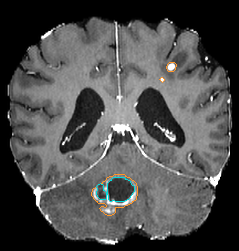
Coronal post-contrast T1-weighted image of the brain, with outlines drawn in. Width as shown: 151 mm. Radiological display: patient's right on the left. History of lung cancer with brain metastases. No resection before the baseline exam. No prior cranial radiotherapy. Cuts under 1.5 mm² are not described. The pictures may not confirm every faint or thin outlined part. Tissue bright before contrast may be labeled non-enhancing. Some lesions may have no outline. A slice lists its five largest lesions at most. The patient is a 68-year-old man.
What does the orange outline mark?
A centrally non-enhancing metastasis, 29 × 25 mm, lies in the medial cerebellum, mostly on the right. It is partly non-enhancing. There is an enhancing lesion in the left frontoparietal region, measuring 3 mm. A metastasis, 6 × 6 mm, lies in the left frontoparietal region.
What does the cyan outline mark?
The non-enhancing core, 18 × 16 mm.